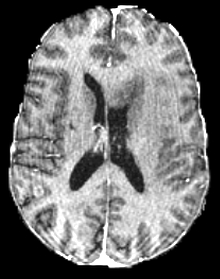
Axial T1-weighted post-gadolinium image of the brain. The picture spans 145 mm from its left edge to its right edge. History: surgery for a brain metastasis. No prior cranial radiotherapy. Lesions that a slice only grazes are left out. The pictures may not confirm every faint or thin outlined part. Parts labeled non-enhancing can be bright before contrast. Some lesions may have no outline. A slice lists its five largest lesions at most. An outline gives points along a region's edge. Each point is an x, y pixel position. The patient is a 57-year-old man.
In the right temporoparietal region there is an enhancing lesion, 8 × 8 mm. It has a non-enhancing center. Location in the picture: outline (37, 185) (40, 185) (44, 190) (44, 194) (41, 196) (36, 196) (33, 194) (33, 188).